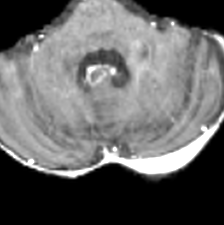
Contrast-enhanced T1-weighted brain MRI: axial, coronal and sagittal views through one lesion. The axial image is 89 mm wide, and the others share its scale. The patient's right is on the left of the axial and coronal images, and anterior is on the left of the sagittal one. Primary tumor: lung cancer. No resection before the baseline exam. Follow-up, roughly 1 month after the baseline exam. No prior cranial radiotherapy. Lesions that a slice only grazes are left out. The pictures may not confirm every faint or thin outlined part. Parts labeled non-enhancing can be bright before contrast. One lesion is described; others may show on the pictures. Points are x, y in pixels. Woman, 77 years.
Axial: 10 × 9 mm, (95, 74).
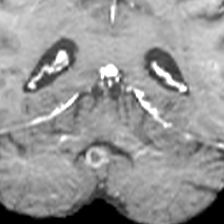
Coronal: 10 × 9 mm, (95, 157).
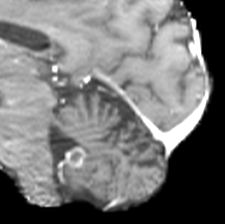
Sagittal: 10 × 9 mm, (75, 157).
Findings: The images show an enhancing metastasis in the cerebellum near the midline. It measures 10 × 9 mm in the axial plane and 8 mm in total height, with a volume of 0.29 mL. About 18% of the lesion does not enhance.